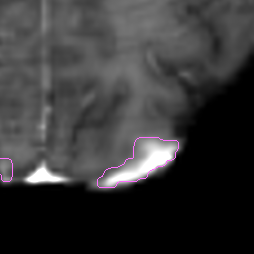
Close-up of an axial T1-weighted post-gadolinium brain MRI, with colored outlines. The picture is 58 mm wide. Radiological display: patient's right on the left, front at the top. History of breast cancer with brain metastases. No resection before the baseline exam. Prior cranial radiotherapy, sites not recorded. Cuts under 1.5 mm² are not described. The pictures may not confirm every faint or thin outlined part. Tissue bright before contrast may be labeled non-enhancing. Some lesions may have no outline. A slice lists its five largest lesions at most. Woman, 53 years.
Magenta: tumor.
A poorly enhancing lesion in the right parieto-occipital region measures 5 × 4 mm in the part shown. A thin, surface-based enhancing metastasis, 21 mm long and up to 7 mm thick, lies over the left parieto-occipital region.